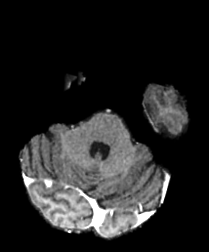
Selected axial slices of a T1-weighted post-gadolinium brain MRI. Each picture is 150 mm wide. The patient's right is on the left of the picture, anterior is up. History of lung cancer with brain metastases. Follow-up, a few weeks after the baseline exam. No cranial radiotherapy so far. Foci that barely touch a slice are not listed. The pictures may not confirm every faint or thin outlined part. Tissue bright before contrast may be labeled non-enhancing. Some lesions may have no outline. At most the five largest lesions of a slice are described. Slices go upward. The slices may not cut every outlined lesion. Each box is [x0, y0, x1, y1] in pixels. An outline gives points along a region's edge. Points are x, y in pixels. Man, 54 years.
Slice 1: No metastasis is outlined at this level.
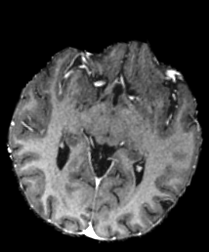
Slice 2: No metastasis is outlined at this level.
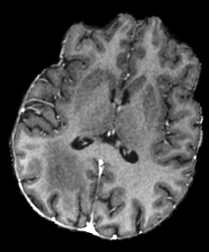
Slice 3: No metastasis recorded here.
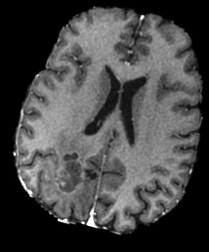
Slice 4: Surgical cavity in the right parietal lobe, 32 × 22 mm; parts at outline 49,193 53,193 56,196 57,202 55,204 52,204 48,200 48,197 50,196 and outline 72,152 78,155 82,184 73,194 59,194 50,184 61,166 62,156.
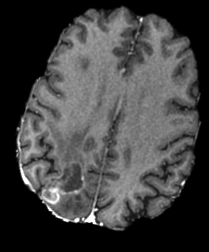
Slice 5: Enhancement along the surgical cavity in the right parietal lobe, 26 × 20 mm in three parts, parts at outline 52,187 56,187 65,193 60,201 55,204 48,203 42,194 42,191 46,190 44,194 45,196 48,198 49,197 50,193 48,189 and outline 51,177 54,177 54,179 51,179 and outline 77,190 78,193 76,194 71,194 72,193; enhancing tissue at the cavity margin in the right parietal lobe, 3 mm, box [81, 177, 85, 181]; surgical cavity in the right parietal lobe, 32 × 22 mm; outline 73,163 79,168 83,182 82,188 68,195 57,188 51,188 48,191 50,197 46,198 44,195 46,191 42,190 41,184 58,177 62,170.
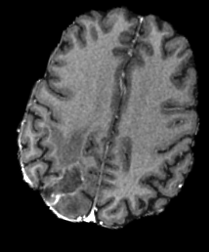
Slice 6: Enhancing tissue at the cavity margin in the right parietal lobe, 32 × 21 mm in four parts, largest parts at outline 61,176 63,176 62,180 51,181 51,178 53,177 60,177 and outline 53,192 63,193 65,194 65,197 63,197 58,204 51,205 52,201 51,194 and outline 75,192 75,195 70,195 70,193 73,193; enhancement along the surgical cavity in the right parietal lobe, 2 mm, box [82, 177, 84, 180]; surgical cavity in the right parietal lobe, 31 × 21 mm; outline 71,167 75,167 79,172 82,186 79,190 68,195 53,193 51,195 52,201 47,200 43,194 44,185 50,181 61,180 63,178 62,173.
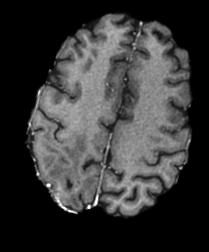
Slice 7: Enhancement along the surgical cavity in the right parietal lobe, 10 mm long and up to 3 mm thick, outline 59,187 61,187 61,190 59,192 59,193 61,194 61,197 60,198 60,200 59,201 56,201 56,194 59,190.
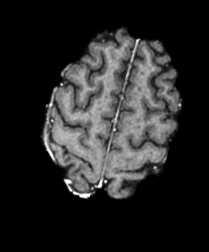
Slice 8: No metastasis recorded here.
Surgical cavity in the right parietal lobe, 40 × 22 mm, with 1.5 mL of enhancing tissue at its margin.